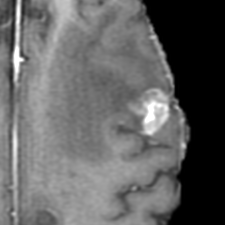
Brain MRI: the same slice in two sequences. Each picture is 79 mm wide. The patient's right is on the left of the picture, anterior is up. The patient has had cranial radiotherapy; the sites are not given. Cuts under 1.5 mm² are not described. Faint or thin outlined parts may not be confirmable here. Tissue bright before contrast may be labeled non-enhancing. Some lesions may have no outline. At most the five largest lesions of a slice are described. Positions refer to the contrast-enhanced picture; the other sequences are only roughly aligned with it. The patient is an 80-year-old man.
Contrast-enhanced T1-weighted image.
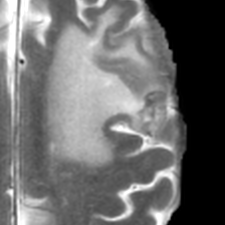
T2-weighted image.
{"lesion 1": "sheet-like enhancing lesion over the left frontal region, 47 mm from end to end in three parts, edema 67 × 43 mm"}